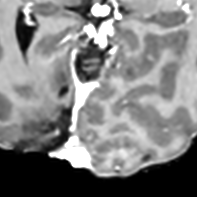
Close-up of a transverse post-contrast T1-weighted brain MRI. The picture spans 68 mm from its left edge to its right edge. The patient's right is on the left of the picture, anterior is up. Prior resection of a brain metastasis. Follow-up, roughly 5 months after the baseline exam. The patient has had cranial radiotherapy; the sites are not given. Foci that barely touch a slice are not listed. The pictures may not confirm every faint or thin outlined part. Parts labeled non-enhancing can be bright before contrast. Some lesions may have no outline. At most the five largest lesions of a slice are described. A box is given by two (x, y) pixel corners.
- A resection cavity of 10 × 8 mm lies near the tentorium on the right. Position: box (52, 111)-(71, 138).
- Near the tentorium on the right there is enhancing tissue at the cavity margin, 4 mm. Position: box (50, 127)-(61, 137).